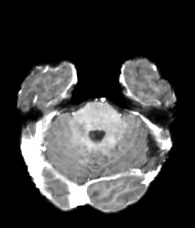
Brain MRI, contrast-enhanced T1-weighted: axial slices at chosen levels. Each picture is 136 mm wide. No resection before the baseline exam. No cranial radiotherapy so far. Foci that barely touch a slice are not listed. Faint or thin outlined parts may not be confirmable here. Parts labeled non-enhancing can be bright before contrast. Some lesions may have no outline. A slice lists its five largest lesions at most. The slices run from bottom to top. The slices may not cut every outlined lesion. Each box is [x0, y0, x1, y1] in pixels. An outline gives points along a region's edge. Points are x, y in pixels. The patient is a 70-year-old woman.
Slice 1: No metastasis is outlined at this level.
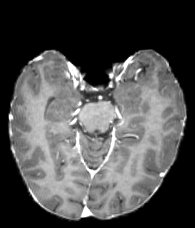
Slice 2: Thin, surface-based enhancing metastasis near the midline, 11 mm long and up to 4 mm thick, outline 91,85 93,87 100,87 101,86 104,87 104,91 91,92 90,90 88,90 91,87.
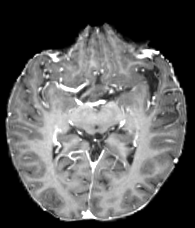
Slice 3: Enhancing metastasis in the right temporal lobe, 2 mm, box [34, 105, 37, 108].
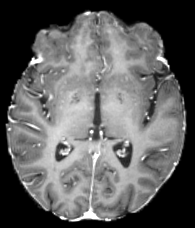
Slice 4: No metastasis is outlined at this level.
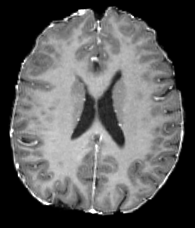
Slice 5: Plaque-like enhancing deposit over the right frontal region, 14 mm long and up to 4 mm thick, outline 86,9 89,9 89,11 86,12 83,15 75,15 71,17 73,13 77,12 78,10 85,10.
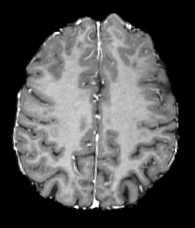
Slice 6: No lesion marked on this slice.
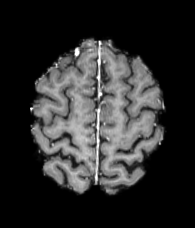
Slice 7: No metastasis recorded here.
Number of metastases: three; total tumor volume 0.44 mL. The largest by volume, 14 × 4 mm, is over the right frontal region.